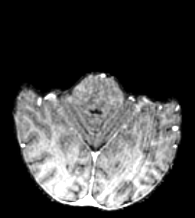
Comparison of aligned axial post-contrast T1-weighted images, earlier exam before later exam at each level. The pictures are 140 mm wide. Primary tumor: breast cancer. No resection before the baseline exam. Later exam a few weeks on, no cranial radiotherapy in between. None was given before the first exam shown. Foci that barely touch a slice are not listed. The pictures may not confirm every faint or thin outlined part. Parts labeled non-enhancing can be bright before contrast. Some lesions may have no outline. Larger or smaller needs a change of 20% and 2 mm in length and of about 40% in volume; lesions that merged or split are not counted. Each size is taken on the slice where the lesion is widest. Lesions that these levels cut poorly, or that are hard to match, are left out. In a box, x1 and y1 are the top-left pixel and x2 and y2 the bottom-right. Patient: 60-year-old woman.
Level 1, earlier: lesion in the right cerebellar hemisphere, 6 mm, box x1=68 y1=96 x2=72 y2=104.
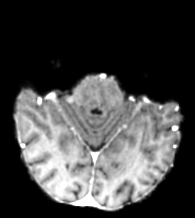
Level 1, later: the lesion in the right cerebellar hemisphere measures 5 mm against 6 mm before (volume 0.05 to 0.08 mL), box x1=66 y1=97 x2=73 y2=104.
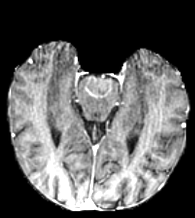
Level 2, earlier: lesion in the brainstem, 19 mm.
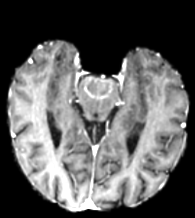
Level 2, later: the lesion in the brainstem measures 21 mm, previously 19 mm (volume 2.0 to 2.9 mL).
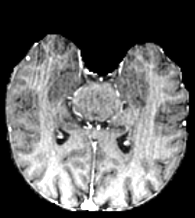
Level 3, earlier: lesion in the left parietal lobe, 3 mm, faint, box x1=131 y1=162 x2=134 y2=166.
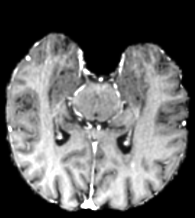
Level 3, later: the lesion in the left parietal lobe measures 5 mm against 3 mm before (volume 0.01 to 0.02 mL), box x1=130 y1=162 x2=134 y2=168.
Lesions described: three.